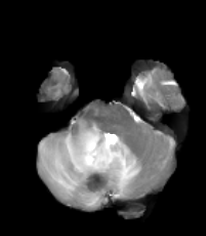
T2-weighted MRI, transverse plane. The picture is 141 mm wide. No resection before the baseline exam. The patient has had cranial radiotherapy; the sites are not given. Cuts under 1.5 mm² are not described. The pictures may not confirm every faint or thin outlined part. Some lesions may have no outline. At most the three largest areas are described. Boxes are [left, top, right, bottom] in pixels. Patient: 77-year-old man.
{"edema 1": "65 × 61 mm in the right cerebellar hemisphere; box [48, 120, 143, 210]"}